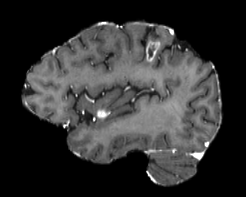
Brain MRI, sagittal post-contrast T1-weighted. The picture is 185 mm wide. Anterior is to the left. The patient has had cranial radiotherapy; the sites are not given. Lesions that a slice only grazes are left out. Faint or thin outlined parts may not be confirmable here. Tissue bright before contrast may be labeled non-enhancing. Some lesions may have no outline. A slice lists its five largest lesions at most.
There is enhancement along the surgical cavity in the left temporo-insular region, measuring 10 × 8 mm. There is an enhancing lesion in the left frontoparietal region, measuring 18 × 11 mm. It has a non-enhancing center.